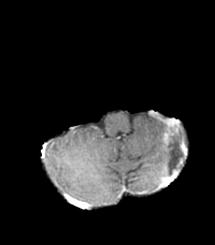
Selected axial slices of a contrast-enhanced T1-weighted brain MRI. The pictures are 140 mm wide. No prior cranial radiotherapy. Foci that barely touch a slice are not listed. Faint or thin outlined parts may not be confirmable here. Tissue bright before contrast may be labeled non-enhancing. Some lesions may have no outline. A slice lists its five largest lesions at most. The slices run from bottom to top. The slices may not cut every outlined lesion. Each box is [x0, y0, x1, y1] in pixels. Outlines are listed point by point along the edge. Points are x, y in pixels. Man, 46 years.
Slice 1: Enhancement along the surgical cavity in the left cerebellar hemisphere, 16 × 10 mm, outline 167,124 175,124 181,131 171,138 172,138 171,144 168,147 165,147 163,143 163,136 167,128; surgical cavity in the left cerebellar hemisphere, 28 × 11 mm; outline 179,132 183,141 182,157 180,164 175,168 173,175 170,175 168,165 169,153 167,146 172,141 171,137.
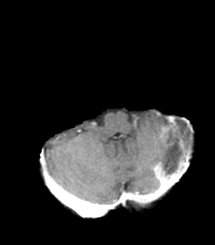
Slice 2: Enhancement along the surgical cavity in the left cerebellar hemisphere, 16 mm long and up to 4 mm thick, outline 161,161 163,164 163,169 166,171 166,179 163,178 158,169 155,172 159,176 160,181 163,186 159,184 159,182 153,173 153,168; surgical cavity in the left cerebellar hemisphere, 39 × 18 mm; parts at outline 158,169 166,180 165,185 160,183 159,177 155,171 and outline 169,116 174,116 176,118 179,126 177,130 178,136 181,140 183,140 182,142 185,148 181,151 182,159 177,167 177,171 173,174 166,175 163,167 168,147 160,139 159,133 162,131 163,125 169,120.
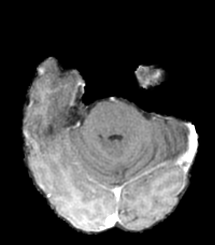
Slice 3: No metastasis is outlined at this level.
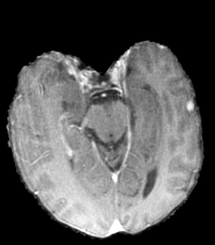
Slice 4: No metastasis recorded here.
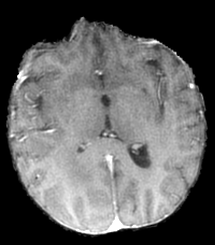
Slice 5: No metastasis recorded here.
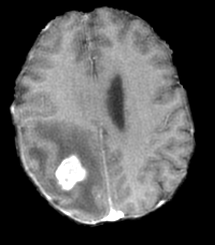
Slice 6: Metastasis in the right frontoparietal region, 26 × 21 mm, outline 70,155 79,157 82,165 87,170 87,177 86,180 81,182 73,191 63,193 58,187 54,173 62,160.
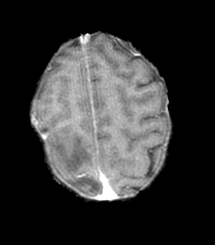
Slice 7: No metastasis is outlined at this level.
One metastasis of 26 × 21 mm (5.5 mL) lies in the right frontoparietal region. Surgical cavity in the left cerebellar hemisphere, 45 × 18 mm, with 1.0 mL of enhancing tissue at its margin.